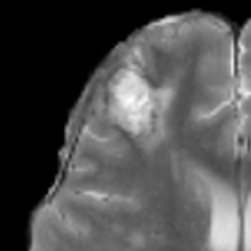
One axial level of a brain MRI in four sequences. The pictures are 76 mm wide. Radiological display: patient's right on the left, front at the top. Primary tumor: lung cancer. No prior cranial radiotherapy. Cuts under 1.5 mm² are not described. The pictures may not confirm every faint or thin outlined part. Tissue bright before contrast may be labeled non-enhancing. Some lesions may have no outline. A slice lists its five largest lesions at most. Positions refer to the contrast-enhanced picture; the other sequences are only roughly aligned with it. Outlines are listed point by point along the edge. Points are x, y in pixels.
T2-weighted image.
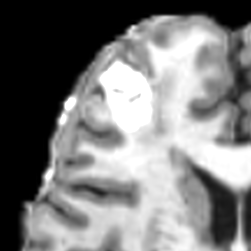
Unenhanced T1-weighted image.
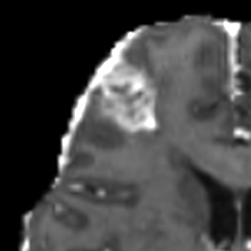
Post-contrast T1-weighted image.
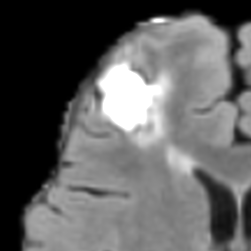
FLAIR image.
{"cavity": "in the right frontal lobe, 22 × 13 mm, edema 25 × 12 mm; outline (116, 62) (130, 64) (150, 92) (150, 117) (137, 132) (128, 132) (108, 105) (106, 72)", "lesion 1": "enhancement along the surgical cavity in the right frontal lobe, 22 × 19 mm in two parts, touched by the same edema; parts at outline (103, 78) (106, 79) (106, 85) (109, 90) (109, 105) (115, 111) (118, 121) (121, 124) (118, 124) (113, 118) (101, 114) (101, 89) (99, 87) (99, 81) and outline (127, 62) (137, 64) (141, 69) (145, 69) (146, 74) (150, 79) (150, 85) (155, 89) (155, 120) (157, 127) (153, 132) (140, 132) (138, 129) (139, 125) (144, 124) (150, 116) (150, 111) (148, 108) (150, 94) (148, 92) (145, 80) (132, 69) (130, 64) (126, 64)"}